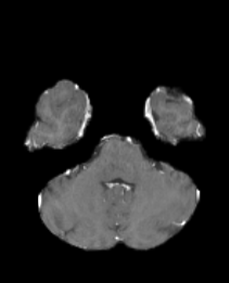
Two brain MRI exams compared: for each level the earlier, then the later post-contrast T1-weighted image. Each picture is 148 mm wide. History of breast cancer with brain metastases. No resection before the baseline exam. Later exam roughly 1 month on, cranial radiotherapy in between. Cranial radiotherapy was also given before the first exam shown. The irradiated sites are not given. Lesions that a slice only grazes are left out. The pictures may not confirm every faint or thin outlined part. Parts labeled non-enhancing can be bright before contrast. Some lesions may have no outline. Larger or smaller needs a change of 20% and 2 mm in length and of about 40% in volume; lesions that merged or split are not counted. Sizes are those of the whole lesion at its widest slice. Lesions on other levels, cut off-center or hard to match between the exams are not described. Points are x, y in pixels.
Level 1, earlier: no lesion outlined.
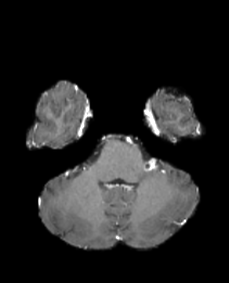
Level 1, later: the lesion in the left cerebellar hemisphere has newly appeared (11 mm).
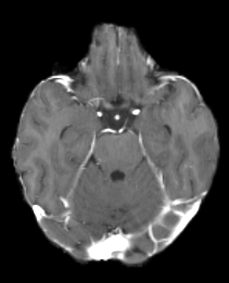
Level 2, earlier: no lesion outlined.
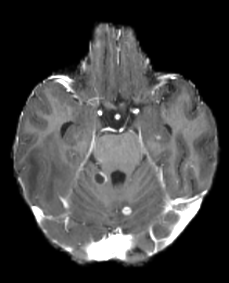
Level 2, later: the lesion in the right posterior fossa has newly appeared (10 mm), (99, 178); the lesion in the left medial cerebellum is new, measuring 8 mm, (126, 211); the lesion in the left temporal lobe has newly appeared (4 mm), (157, 136).
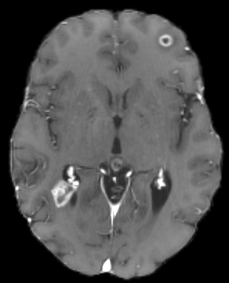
Level 3, earlier: lesion in the right cerebral hemisphere, 20 mm; lesion in the left frontal lobe, 11 mm; lesion in the left frontotemporal region, 4 mm, faint.
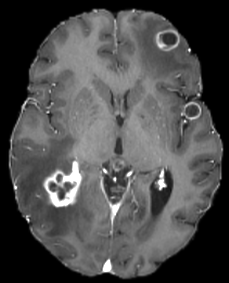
Level 3, later: the lesion in the right cerebral hemisphere has grown from 20 to 27 mm (volume 2.4 to 6.4 mL); the lesion in the left frontal lobe is larger: 18 mm, previously 11 mm (volume 0.43 to 1.9 mL); the lesion in the left frontotemporal region increased from 4 to 14 mm (volume 0.005 to 0.92 mL).
Among the lesions described: three larger and four new.